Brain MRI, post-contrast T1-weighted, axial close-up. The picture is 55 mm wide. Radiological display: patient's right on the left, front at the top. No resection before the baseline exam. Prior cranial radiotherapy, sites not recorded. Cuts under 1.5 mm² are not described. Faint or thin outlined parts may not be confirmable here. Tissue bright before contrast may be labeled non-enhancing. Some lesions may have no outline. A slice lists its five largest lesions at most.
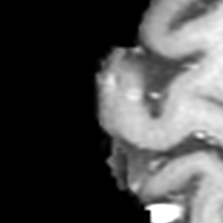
Findings: In the right frontal region there is an enhancing nodule, 4 mm.
Impression: Enhancing lesion in the right frontal region.